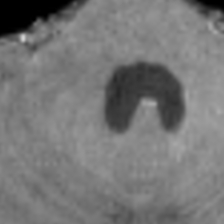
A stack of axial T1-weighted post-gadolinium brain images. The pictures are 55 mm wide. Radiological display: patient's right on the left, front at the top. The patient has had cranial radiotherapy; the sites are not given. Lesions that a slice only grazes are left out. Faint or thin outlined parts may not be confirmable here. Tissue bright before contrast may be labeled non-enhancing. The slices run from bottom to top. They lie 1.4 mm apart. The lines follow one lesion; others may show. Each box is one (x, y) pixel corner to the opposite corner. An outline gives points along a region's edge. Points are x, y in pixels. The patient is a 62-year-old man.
Slice 1: the lesion has no outline here.
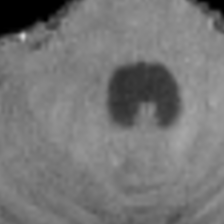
Slice 2: the lesion has no outline here.
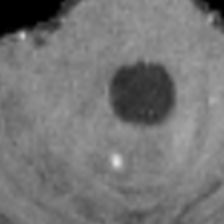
Slice 3: 5 mm, box (108, 154) to (125, 171).
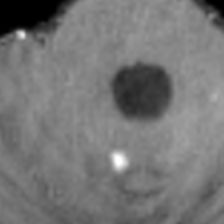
Slice 4: 6 × 5 mm, outline 115,151 124,151 128,158 128,170 124,174 116,173 108,161 108,155.
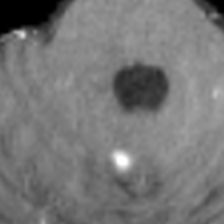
Slice 5: 7 × 6 mm, outline 115,151 134,155 134,170 127,176 116,173 108,161 108,155.
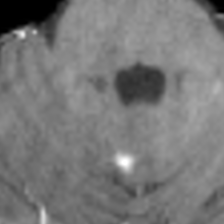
Slice 6: 7 × 6 mm, outline 118,151 137,154 133,175 119,172 114,164 114,155.
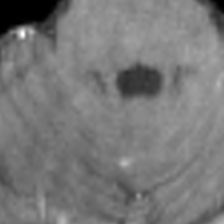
Slice 7: the lesion has no outline here.
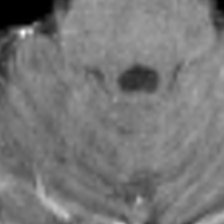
Slice 8: the lesion has no outline here.
{"lesion": "enhancing metastasis in the right medial cerebellum", "size": "7 × 6 mm axial, 8 mm high, 0.13 mL"}